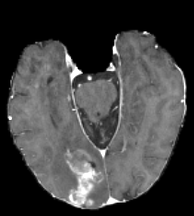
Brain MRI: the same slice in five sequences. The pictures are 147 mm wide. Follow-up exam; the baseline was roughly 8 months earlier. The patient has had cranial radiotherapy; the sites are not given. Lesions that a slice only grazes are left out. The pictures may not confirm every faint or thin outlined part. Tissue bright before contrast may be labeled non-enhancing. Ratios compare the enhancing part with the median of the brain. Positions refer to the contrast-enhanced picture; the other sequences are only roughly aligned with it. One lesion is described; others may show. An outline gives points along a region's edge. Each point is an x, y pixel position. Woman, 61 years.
T1-weighted post-gadolinium image.
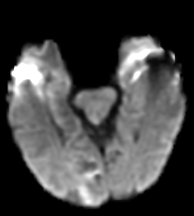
Diffusion-weighted image.
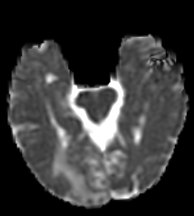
ADC map.
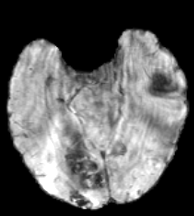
Susceptibility-weighted image.
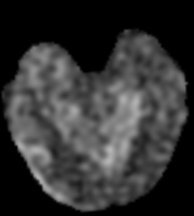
Arterial spin labeling perfusion image.
Findings: There is an enhancing lesion in the right parieto-occipital region, measuring 47 × 33 mm. It has a part labeled non-enhancing. Position: outline (77, 148) (84, 148) (90, 153) (93, 157) (92, 165) (97, 170) (101, 170) (104, 175) (104, 180) (96, 185) (90, 193) (89, 196) (95, 201) (92, 207) (87, 207) (85, 204) (76, 207) (68, 203) (68, 192) (77, 187) (77, 179) (65, 163) (64, 155) (68, 149) (72, 151). The ADC of the enhancing part is about 1.3 times that of brain. The ASL signal of the enhancing part is about 0.8 times that of brain.